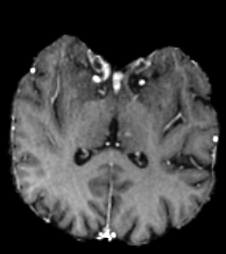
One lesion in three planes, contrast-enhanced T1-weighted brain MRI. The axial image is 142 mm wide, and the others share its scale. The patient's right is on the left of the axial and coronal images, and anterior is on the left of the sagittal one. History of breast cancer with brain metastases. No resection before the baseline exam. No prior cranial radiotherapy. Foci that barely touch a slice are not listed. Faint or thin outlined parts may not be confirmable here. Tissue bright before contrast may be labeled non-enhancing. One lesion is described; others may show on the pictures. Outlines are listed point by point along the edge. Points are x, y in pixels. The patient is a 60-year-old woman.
Axial: 14 × 7 mm, outline 116,72 122,72 123,78 121,79 121,89 119,93 115,94 112,87 112,82 113,75.
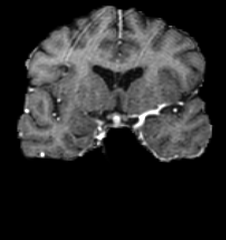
Coronal: 10 × 8 mm, outline 113,114 119,115 121,117 121,122 124,124 123,127 112,128 113,124 115,123 112,121.
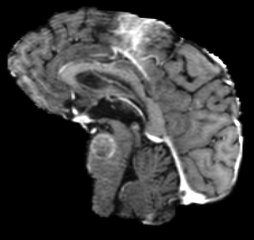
Sagittal: 13 × 9 mm, outline 81,114 89,115 94,121 87,123 85,125 86,128 83,128 78,122 73,122 73,118.
Findings: There is a thin, surface-based enhancing metastasis over the paramedian frontal region. It extends over 14 mm in the axial plane and 9 mm in height; volume 0.26 mL.